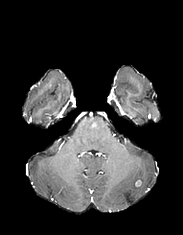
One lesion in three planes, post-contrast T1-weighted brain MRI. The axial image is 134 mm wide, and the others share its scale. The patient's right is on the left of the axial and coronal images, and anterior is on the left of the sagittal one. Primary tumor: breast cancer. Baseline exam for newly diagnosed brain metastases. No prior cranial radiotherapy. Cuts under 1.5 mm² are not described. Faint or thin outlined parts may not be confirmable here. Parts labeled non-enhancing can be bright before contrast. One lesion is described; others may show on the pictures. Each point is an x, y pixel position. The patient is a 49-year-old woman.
Axial: 5 × 5 mm, (94, 124).
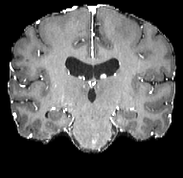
Coronal: 5 × 5 mm, (93, 141).
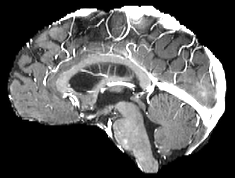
Sagittal: 5 × 5 mm, (125, 141).
Findings: There is an enhancing metastasis in the brainstem. It measures 5 × 5 mm in the axial plane and 4 mm in total height, with a volume of 0.04 mL.